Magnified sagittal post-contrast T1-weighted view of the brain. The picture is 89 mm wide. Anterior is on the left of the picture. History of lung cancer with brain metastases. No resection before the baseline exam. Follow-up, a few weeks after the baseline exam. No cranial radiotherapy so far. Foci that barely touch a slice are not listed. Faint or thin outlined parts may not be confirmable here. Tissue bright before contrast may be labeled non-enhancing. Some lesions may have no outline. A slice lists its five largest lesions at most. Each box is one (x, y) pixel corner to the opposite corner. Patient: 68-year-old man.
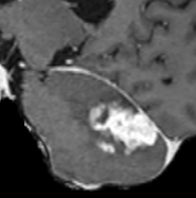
Findings: A metastasis in the medial cerebellum, mostly on the right measures 34 × 24 mm. It is partly non-enhancing. In the picture: box (89, 101) to (158, 155).
Impression: Enhancing lesion in the medial cerebellum, mostly on the right.